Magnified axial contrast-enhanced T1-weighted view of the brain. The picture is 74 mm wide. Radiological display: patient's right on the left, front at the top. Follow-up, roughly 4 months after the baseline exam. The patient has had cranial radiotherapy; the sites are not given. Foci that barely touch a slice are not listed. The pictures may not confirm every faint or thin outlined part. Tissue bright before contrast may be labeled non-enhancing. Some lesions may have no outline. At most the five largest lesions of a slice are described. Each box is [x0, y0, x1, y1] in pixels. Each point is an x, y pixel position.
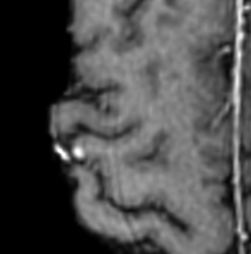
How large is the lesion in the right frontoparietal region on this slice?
About 4 mm.
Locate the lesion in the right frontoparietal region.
Box [73, 145, 85, 160].
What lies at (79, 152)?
An enhancing nodule in the right frontoparietal region measures 4 mm.